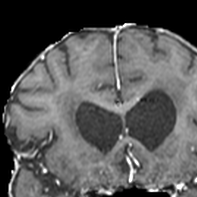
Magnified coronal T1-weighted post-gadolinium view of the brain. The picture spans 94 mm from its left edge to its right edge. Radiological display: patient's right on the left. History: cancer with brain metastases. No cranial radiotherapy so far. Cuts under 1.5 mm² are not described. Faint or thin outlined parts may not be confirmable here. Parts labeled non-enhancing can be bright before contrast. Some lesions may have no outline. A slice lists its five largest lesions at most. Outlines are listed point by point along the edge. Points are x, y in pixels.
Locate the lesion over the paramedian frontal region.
Outline 125,23 135,23 135,26 131,26 129,29 123,29 121,31 116,30 114,32 101,32 99,29 84,28 102,28 103,27 115,27 116,26 122,26.
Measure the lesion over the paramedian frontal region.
About 24 mm long and up to 3 mm thick.